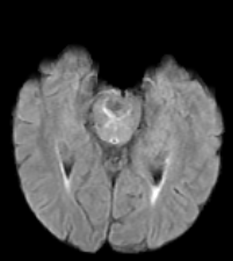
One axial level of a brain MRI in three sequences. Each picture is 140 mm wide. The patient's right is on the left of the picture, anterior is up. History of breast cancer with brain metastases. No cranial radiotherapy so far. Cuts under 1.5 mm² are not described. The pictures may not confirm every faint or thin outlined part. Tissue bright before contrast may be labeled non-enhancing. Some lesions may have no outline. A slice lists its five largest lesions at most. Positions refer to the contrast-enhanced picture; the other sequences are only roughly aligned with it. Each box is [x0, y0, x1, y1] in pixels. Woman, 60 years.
T2 FLAIR image.
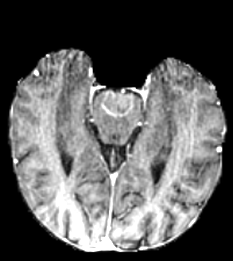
Contrast-enhanced T1-weighted image.
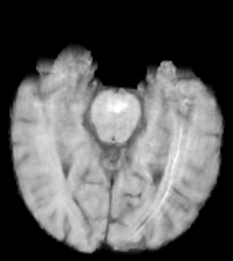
Unenhanced T1-weighted image.
A ring-enhancing lesion, 19 × 16 mm, lies in the brainstem. A rim of enhancement surrounds a non-enhancing core. Edema of 22 × 16 mm is outlined next to it on this slice. In the picture: box [101, 90, 132, 117].